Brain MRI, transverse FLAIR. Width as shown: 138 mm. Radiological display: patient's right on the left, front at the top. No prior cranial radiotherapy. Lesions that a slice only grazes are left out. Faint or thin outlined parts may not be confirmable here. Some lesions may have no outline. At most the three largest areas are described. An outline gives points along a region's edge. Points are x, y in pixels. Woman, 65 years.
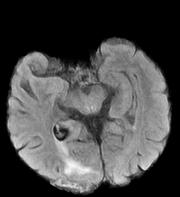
{"edema 1": "42 × 18 mm; outline (58, 141) (63, 142) (68, 147) (69, 153) (72, 157) (79, 160) (86, 166) (93, 168) (96, 172) (100, 173) (100, 176) (95, 174) (91, 181) (76, 180) (71, 176) (66, 176) (63, 173) (65, 165) (57, 148)"}